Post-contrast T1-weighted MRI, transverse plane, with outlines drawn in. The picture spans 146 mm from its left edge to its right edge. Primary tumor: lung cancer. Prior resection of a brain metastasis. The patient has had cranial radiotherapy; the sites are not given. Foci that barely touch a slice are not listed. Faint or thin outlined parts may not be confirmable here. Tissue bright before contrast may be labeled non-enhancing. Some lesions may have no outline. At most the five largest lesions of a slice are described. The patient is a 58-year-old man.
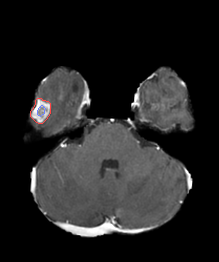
Red: tumor; blue: non-enhancing core.
Findings: A metastatic lesion in the right temporal lobe measures 16 × 14 mm. Its center does not enhance.